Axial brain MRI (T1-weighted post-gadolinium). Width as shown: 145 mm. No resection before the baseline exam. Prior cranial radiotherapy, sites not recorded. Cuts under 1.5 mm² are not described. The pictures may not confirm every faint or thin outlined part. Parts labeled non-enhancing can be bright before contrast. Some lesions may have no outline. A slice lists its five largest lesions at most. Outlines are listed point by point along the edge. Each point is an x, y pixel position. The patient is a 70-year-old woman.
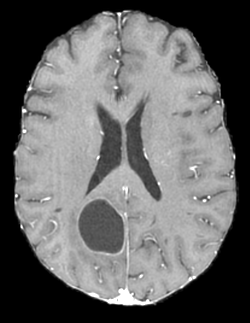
In the right parieto-occipital region there is a largely non-enhancing lesion, 38 × 30 mm. Position: outline 94,195 110,199 128,220 128,244 119,258 90,253 78,240 76,214 83,203.